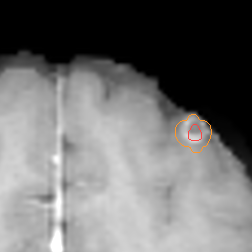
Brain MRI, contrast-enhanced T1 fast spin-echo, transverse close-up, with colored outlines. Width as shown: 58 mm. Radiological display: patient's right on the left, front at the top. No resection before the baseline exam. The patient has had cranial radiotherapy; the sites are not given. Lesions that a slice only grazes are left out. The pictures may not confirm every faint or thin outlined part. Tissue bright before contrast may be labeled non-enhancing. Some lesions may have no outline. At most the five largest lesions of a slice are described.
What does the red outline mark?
The non-enhancing core, 4 mm.
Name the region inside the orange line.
In the left frontal lobe there is a faint lesion, 9 × 8 mm.